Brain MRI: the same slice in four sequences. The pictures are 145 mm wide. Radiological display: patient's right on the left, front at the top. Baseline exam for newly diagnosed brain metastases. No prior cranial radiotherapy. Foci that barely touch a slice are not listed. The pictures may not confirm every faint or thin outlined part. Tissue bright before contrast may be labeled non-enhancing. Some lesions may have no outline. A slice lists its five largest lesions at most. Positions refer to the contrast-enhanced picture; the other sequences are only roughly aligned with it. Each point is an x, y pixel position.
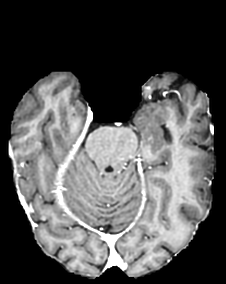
Post-contrast T1-weighted image.
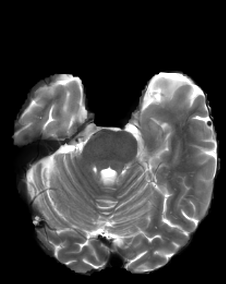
T2-weighted image.
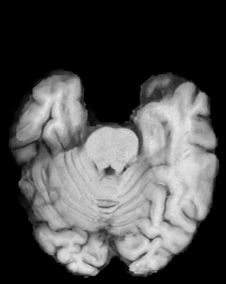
Pre-contrast T1-weighted image.
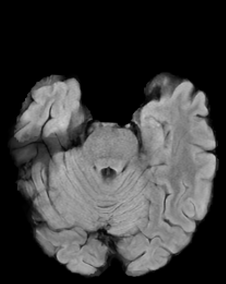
FLAIR image.
A metastasis, 5 × 4 mm, lies near the tentorium on the right. Location in the picture: (43, 218).